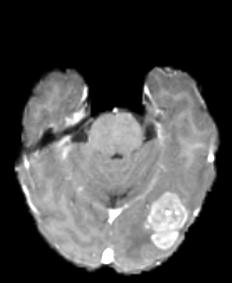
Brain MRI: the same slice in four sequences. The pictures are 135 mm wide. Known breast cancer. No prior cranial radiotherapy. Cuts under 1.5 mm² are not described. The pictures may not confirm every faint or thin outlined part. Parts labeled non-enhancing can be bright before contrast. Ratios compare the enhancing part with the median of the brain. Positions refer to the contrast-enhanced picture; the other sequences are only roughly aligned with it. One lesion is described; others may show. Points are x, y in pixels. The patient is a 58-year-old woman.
T1-weighted post-gadolinium image.
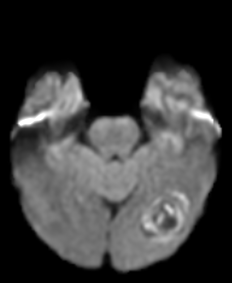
Diffusion-weighted image.
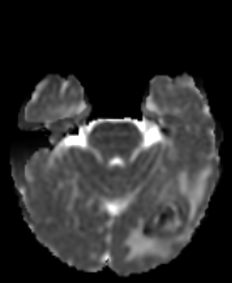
ADC map.
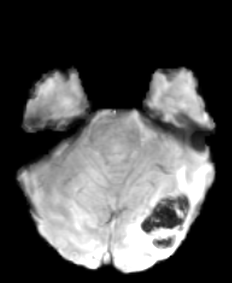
Susceptibility-weighted image.
Near the tentorium on the left there is an enhancing mass, 35 × 27 mm. It is partly non-enhancing. Location in the picture: (166, 216). The ADC of the enhancing part is about 1.0 times that of brain.